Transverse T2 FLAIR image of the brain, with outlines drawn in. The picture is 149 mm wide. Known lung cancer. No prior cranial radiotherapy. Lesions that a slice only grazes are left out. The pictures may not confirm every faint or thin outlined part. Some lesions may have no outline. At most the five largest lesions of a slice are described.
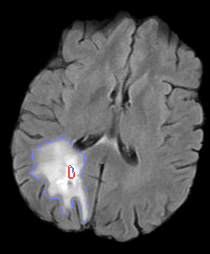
Red: surgical cavity; blue: FLAIR-bright signal (edema or treatment change).
{"cavity": "in the right parietal lobe, 9 × 4 mm, edema 63 × 39 mm"}